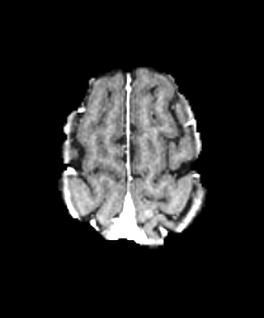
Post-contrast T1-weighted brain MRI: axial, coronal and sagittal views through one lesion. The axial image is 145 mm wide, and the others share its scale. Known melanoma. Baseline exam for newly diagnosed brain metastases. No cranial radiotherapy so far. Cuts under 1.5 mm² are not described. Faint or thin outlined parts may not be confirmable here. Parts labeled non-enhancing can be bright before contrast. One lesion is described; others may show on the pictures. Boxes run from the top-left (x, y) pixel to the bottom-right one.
Axial: 6 × 4 mm, box (145, 209) to (152, 219).
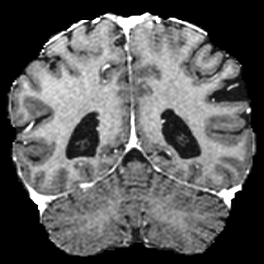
Coronal: 5 mm, box (145, 21) to (152, 29).
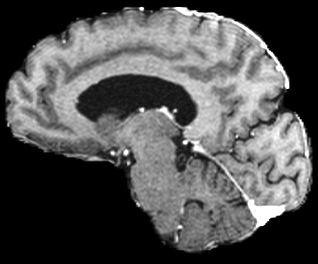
Sagittal: 5 × 5 mm, box (210, 21) to (219, 29).
The images show a metastasis in the left frontoparietal region. Overall size: 6 × 4 mm axially, 4 mm craniocaudally; volume 0.05 mL.